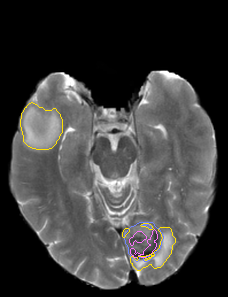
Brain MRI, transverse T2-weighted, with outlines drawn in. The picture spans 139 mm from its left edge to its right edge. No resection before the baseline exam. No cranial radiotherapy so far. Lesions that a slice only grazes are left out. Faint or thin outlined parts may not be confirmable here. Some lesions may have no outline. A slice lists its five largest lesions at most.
Blue: tumor; magenta: non-enhancing core; yellow: T2-bright signal (edema).
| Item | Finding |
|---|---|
| Lesion 1 | metastasis in the left cerebral hemisphere, 25 × 23 mm, edema 32 × 18 mm beside it |